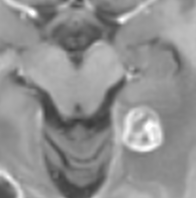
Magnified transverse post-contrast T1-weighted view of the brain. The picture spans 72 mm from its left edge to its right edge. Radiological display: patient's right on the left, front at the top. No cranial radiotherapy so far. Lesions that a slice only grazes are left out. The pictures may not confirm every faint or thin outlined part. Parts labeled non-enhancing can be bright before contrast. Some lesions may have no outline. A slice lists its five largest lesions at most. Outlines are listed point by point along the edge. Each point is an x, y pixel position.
- In the right temporo-occipital region there is a ring-enhancing metastasis, 14 × 9 mm in the part shown. It enhances as a rim around a non-enhancing center. Location in the picture: outline (0, 169) (20, 184) (24, 197) (0, 197).
- Near the tentorium on the left there is a metastasis, 18 × 18 mm. A rim of enhancement surrounds a non-enhancing core. Position: outline (137, 106) (153, 108) (159, 114) (165, 143) (158, 150) (142, 154) (123, 145) (123, 116).